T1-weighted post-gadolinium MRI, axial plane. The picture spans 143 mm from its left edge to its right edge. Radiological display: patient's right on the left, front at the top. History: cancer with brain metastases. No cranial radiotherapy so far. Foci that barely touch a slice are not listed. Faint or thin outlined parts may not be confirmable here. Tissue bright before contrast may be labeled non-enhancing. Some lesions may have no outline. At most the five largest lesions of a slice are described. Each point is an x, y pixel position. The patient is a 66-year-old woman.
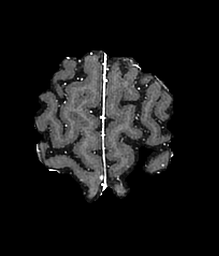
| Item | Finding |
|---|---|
| Lesions on this slice | 4 |
| Lesion 1 | enhancing lesion in the right frontoparietal region, 2 mm; (81, 179) |
| Lesion 2 | metastasis in the paramedian frontoparietal region, 5 mm; (101, 176) |
| Lesion 3 | metastasis in the left frontoparietal region, 2 mm; (128, 166) |
| Lesion 4 | enhancing nodule in the left frontoparietal region, 2 mm; (162, 164) |